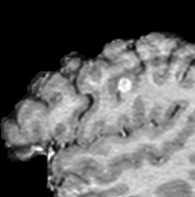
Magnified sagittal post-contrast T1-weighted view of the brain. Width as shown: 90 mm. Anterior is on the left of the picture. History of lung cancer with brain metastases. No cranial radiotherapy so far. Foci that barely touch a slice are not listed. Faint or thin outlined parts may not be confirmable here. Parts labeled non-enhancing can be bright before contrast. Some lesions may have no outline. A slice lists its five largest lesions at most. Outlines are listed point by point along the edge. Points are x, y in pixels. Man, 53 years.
Findings: There is an enhancing metastasis in the left frontoparietal region, measuring 8 × 8 mm. Location in the picture: outline 122,77 127,77 133,82 134,87 128,93 121,93 117,89 118,81.
Impression: Enhancing metastasis in the left frontoparietal region.